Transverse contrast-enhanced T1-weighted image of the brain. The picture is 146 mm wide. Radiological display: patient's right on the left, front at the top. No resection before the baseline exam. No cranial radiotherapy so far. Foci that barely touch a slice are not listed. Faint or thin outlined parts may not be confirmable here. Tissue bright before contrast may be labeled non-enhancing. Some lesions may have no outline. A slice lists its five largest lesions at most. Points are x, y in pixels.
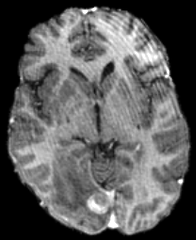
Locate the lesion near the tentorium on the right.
(98, 203).
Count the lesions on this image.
One: 18 × 17 mm near the tentorium on the right.